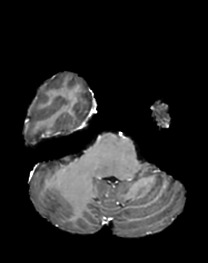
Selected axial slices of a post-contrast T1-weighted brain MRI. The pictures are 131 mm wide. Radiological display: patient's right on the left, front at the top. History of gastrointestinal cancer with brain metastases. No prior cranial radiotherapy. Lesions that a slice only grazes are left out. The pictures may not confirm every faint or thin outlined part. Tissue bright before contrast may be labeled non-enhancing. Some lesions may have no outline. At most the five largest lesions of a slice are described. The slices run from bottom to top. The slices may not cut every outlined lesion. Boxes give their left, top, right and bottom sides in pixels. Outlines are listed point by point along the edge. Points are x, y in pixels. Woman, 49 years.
Slice 1: No metastasis is outlined at this level.
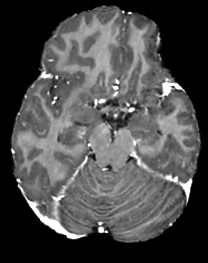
Slice 2: No metastasis recorded here.
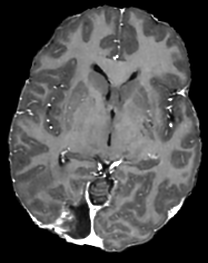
Slice 3: Enhancement along the surgical cavity in the right cerebral hemisphere, 13 × 5 mm in two parts, parts at (61, 215) and (65, 201); surgical cavity near the tentorium on the right, 28 × 28 mm; (76, 224).
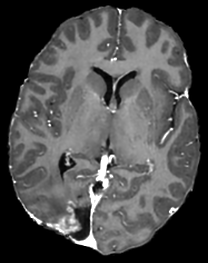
Slice 4: Enhancing tissue at the cavity margin in the right cerebral hemisphere, 20 × 13 mm, (71, 226); surgical cavity near the tentorium on the right, 24 × 19 mm; parts at (56, 227) and (82, 213) and (69, 219).
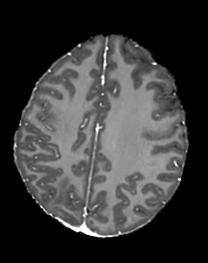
Slice 5: No metastasis recorded here.
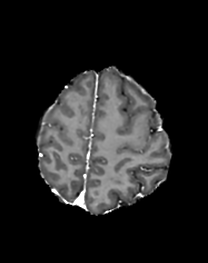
Slice 6: No lesion marked on this slice.
{"cavity": "near the tentorium on the right, 29 × 28 mm, with 0.73 mL of enhancing tissue at its margin"}